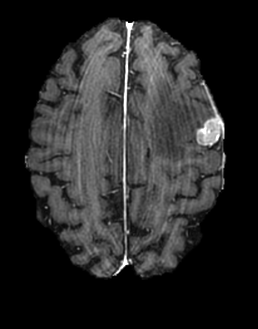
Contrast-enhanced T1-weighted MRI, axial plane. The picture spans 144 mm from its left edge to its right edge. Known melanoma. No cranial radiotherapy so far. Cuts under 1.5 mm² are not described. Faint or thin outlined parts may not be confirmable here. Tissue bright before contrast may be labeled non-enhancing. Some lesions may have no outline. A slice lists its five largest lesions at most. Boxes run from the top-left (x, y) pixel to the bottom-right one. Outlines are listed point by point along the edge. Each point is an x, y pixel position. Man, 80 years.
- Over the left frontal region there is a thin, surface-based enhancing metastasis, 46 mm from end to end in two parts. In the picture: parts at outline 204,86 211,95 225,128 225,138 222,138 221,133 220,139 213,147 202,147 196,142 196,129 202,126 205,120 215,116 211,102 207,98 and box (222, 153) to (225, 167).